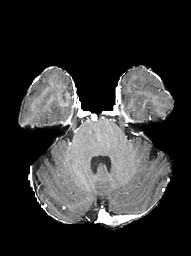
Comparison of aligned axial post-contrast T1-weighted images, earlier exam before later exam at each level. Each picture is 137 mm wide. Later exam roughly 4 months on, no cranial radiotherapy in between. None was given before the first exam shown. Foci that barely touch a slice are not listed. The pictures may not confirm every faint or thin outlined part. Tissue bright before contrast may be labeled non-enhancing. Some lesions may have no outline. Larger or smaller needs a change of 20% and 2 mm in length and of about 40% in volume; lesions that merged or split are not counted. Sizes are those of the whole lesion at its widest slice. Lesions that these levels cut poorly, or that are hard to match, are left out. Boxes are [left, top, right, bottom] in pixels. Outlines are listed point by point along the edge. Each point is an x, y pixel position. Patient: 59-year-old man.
Level 1, earlier: lesion in the right cerebellar hemisphere, 4 mm, box [62, 206, 65, 210].
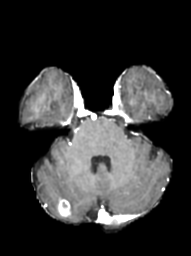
Level 1, later: the lesion in the right cerebellar hemisphere increased from 4 to 16 mm (volume 0.02 to 0.87 mL), outline 59,198 63,200 67,200 71,205 71,217 70,218 59,217 58,211 56,208 58,204.
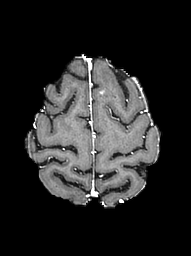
Level 2, earlier: lesion in the left frontal lobe, 6 mm, box [99, 90, 105, 95].
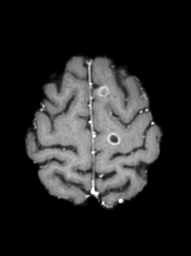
Level 2, later: the lesion in the left frontoparietal region is new, measuring 11 mm, outline 110,133 115,133 120,137 120,144 118,146 110,146 106,141 106,137; the lesion in the left frontal lobe increased from 6 to 10 mm (volume 0.05 to 0.39 mL), outline 102,86 108,87 109,94 107,97 99,97 96,93 98,88.
Among the lesions described: two larger and one new.